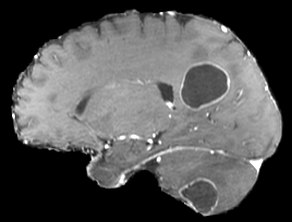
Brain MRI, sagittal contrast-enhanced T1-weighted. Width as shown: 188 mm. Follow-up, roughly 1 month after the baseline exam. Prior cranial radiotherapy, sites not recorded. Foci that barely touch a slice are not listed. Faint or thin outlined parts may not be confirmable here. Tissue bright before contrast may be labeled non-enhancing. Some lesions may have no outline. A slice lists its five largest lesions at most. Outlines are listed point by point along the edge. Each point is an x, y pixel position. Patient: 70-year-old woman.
Findings: A largely non-enhancing lesion, 37 × 31 mm, lies in the right parieto-occipital region. In the picture: outline 201,60 213,60 226,68 232,85 223,100 193,112 183,106 177,94 185,69. A centrally non-enhancing metastasis, 28 × 24 mm, lies in the right cerebellar hemisphere. It is ring-enhancing. Location in the picture: outline 196,178 208,178 218,185 219,204 209,216 196,212 178,193 182,185.
Impression: Multiple brain metastases.